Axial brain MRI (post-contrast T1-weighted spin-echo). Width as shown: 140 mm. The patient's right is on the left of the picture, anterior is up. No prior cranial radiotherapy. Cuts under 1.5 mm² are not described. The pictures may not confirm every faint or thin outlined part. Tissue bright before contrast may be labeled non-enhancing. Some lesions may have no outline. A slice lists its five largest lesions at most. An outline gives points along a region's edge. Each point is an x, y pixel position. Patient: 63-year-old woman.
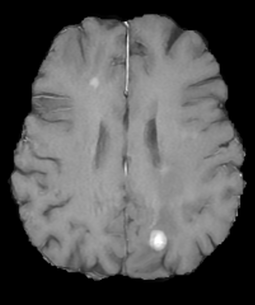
There is a poorly enhancing lesion in the right frontal lobe, measuring 7 × 6 mm. Location in the picture: outline 94,77 98,77 100,81 100,86 98,88 91,88 89,84 90,79. In the left parietal lobe there is a metastatic lesion, 14 × 12 mm. In the picture: outline 151,229 162,229 167,234 167,245 161,252 149,248 147,237.